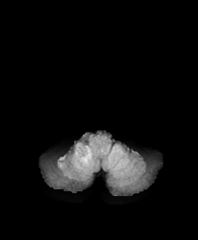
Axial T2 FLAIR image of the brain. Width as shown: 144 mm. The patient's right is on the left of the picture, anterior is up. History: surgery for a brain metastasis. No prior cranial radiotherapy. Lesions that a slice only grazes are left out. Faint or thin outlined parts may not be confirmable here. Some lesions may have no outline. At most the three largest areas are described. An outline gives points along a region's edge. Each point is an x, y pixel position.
{"edema 1": "14 × 10 mm in the right cerebellar hemisphere; outline (75, 150) (77, 150) (78, 156) (80, 159) (84, 159) (86, 158) (90, 153) (90, 151) (92, 152) (92, 159) (88, 164) (84, 164) (80, 162) (79, 160) (77, 159) (75, 156)"}